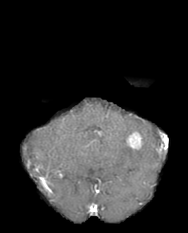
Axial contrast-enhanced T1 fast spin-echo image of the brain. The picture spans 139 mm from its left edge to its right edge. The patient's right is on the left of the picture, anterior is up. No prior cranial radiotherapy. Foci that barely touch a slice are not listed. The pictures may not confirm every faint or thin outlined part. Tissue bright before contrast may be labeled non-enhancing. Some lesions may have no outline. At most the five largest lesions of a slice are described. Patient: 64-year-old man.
- An enhancing lesion, 13 × 12 mm, lies in the left cerebellar hemisphere.